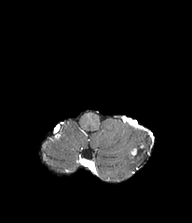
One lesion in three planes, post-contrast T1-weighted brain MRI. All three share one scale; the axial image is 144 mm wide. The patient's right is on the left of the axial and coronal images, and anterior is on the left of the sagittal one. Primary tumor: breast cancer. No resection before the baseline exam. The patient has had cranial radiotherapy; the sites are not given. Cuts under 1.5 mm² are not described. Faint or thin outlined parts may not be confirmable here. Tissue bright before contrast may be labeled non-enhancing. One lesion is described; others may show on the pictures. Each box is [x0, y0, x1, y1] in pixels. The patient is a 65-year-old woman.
Axial: 16 × 9 mm in three parts, parts at box [129, 148, 137, 159] and box [132, 161, 134, 163] and box [140, 144, 145, 148].
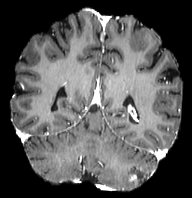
Coronal: 19 × 14 mm in five parts, largest parts at box [128, 173, 138, 186] and box [136, 167, 139, 170] and box [140, 167, 142, 172].
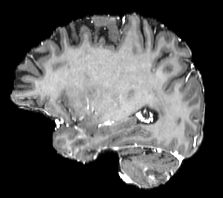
Sagittal: 17 × 9 mm in two parts, parts at box [143, 166, 148, 176] and box [146, 175, 157, 185].
{"lesion": "enhancement along the surgical cavity in the left cerebellar hemisphere", "size": "16 mm in the axial plane and 15 mm in height, 0.49 mL", "part labeled non-enhancing": "10%"}